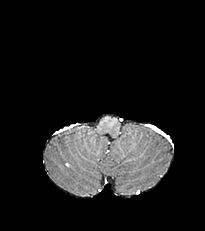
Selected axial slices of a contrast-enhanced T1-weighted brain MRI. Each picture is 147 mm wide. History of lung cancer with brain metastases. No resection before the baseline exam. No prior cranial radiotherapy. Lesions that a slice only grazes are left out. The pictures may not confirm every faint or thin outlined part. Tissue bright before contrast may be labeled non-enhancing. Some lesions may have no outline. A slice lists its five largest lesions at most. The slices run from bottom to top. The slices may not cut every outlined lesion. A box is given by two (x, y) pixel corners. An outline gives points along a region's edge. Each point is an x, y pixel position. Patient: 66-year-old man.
Slice 1: Enhancing metastasis in the right cerebellar hemisphere, 4 mm.
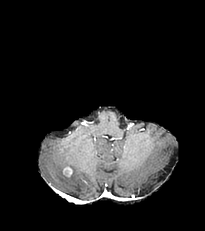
Slice 2: Metastasis in the right cerebellar hemisphere, 9 × 8 mm.
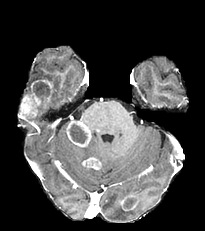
Slice 3: Ring-enhancing lesion in the right temporal lobe, 33 × 20 mm; ring-enhancing lesion near the tentorium on the right, 22 × 17 mm; enhancing lesion in the right posterior fossa, 16 × 12 mm; enhancing lesion in the brainstem, 3 mm; ring-enhancing metastasis in the left parieto-occipital region, 17 × 12 mm.
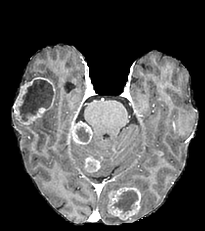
Slice 4: Ring-enhancing lesion in the right temporal lobe, 39 × 27 mm; ring-enhancing lesion near the tentorium on the right, 18 × 16 mm; enhancing lesion in the right posterior fossa, 14 × 12 mm; ring-enhancing lesion in the left parieto-occipital region, 28 × 25 mm; enhancing metastasis in the left temporal lobe, 5 × 4 mm.
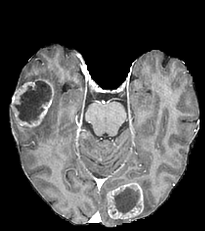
Slice 5: Ring-enhancing metastasis in the right temporal lobe, 39 × 27 mm; enhancing lesion near the tentorium on the right, 3 mm; centrally non-enhancing metastasis in the left parieto-occipital region, 32 × 29 mm.
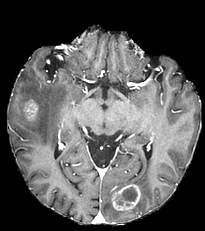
Slice 6: Enhancing mass in the right temporal lobe, 13 × 10 mm; ring-enhancing metastasis in the left parieto-occipital region, 24 × 17 mm.
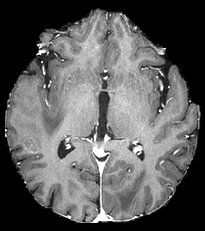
Slice 7: Lesion in the right temporoparietal region, 14 × 11 mm, outline (26, 137) (33, 137) (36, 140) (39, 147) (37, 154) (29, 154) (21, 145).
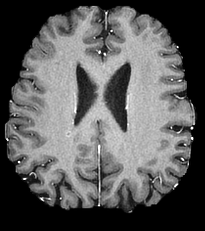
Slice 8: Lesion in the right frontoparietal region, 5 mm, box (65, 131)-(71, 137).
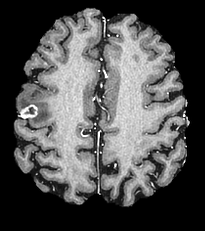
Slice 9: Metastasis in the right frontoparietal region, 14 × 10 mm; enhancing lesion in the right frontal lobe, 2 mm.
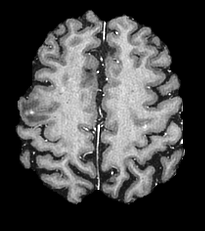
Slice 10: Enhancing lesion in the right frontoparietal region, 8 × 6 mm; enhancing metastasis in the left frontoparietal region, 4 mm.
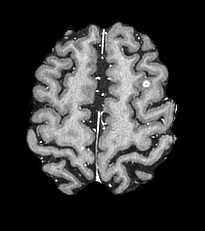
Slice 11: Enhancing metastasis in the right cerebral hemisphere, 3 mm; enhancing metastasis in the left frontal lobe, 7 × 6 mm.
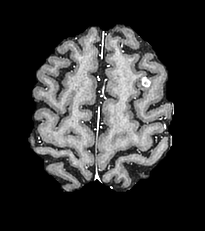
Slice 12: Enhancing nodule in the left frontal lobe, 9 × 8 mm.
Number of metastases: 15; total tumor volume 34 mL. The largest by volume lies in the right temporal lobe and measures 39 × 27 mm.